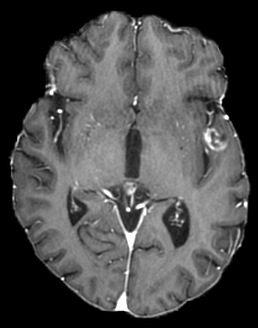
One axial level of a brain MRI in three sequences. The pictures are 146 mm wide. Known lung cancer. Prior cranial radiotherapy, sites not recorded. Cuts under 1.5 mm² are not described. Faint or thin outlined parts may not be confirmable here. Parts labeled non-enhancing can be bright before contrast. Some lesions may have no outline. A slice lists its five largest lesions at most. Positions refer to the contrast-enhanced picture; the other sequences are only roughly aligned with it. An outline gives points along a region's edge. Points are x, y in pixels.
Post-contrast T1-weighted image.
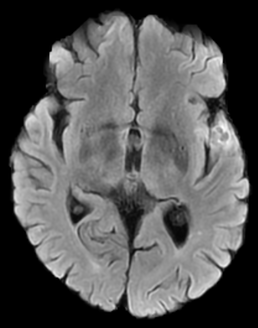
T2 FLAIR image.
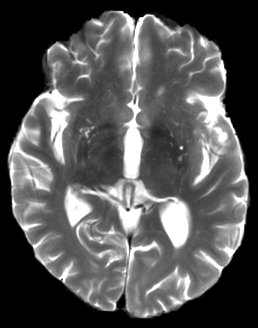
T2-weighted image.
Findings: Postoperative cavity in the left frontotemporal region, 9 × 6 mm. T2/FLAIR-bright signal of 20 × 11 mm, edema or treatment change, borders it. Position: outline 216,128 218,128 218,129 223,133 227,134 228,139 225,142 220,142 219,141 219,137 221,135 218,134 216,131. In the left temporo-insular region there is enhancing tissue at the cavity margin, 15 × 13 mm. It has a non-enhancing center. The same patch of bright signal touches it. In the picture: outline 211,128 216,129 220,134 223,131 219,138 221,142 229,139 228,146 224,150 212,151 208,147 205,141 205,132.
Impression: Enhancing tissue at the cavity margin in the left temporo-insular region.